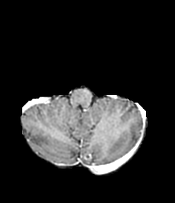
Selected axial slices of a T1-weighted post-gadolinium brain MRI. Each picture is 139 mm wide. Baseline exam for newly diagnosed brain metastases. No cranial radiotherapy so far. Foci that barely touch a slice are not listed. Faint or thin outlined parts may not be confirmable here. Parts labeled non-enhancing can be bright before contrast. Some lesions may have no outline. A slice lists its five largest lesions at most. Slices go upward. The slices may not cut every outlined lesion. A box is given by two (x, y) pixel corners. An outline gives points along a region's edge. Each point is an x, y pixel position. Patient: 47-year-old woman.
Slice 1: Poorly enhancing lesion in the right cerebellar hemisphere, 3 mm, box (44, 111)-(46, 114); enhancing lesion in the cerebellum near the midline, 8 × 6 mm, outline (85, 154) (92, 154) (92, 159) (90, 161) (84, 160) (83, 156).
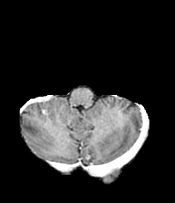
Slice 2: Metastasis in the right cerebellar hemisphere, 6 × 4 mm, outline (41, 110) (47, 110) (48, 114) (47, 115) (42, 114); metastasis in the cerebellum near the midline, 6 × 5 mm, outline (87, 154) (91, 155) (92, 159) (91, 158) (90, 160) (85, 160).
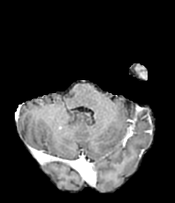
Slice 3: Lesion in the right cerebellar hemisphere, 4 mm, box (59, 126)-(62, 130).
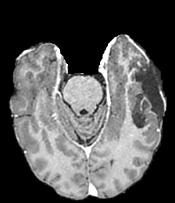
Slice 4: Enhancement along the surgical cavity in the left temporal lobe, 15 mm long and up to 4 mm thick, outline (132, 68) (137, 68) (138, 69) (138, 72) (136, 71) (135, 72) (132, 75) (131, 77) (131, 78) (134, 83) (133, 84) (130, 84) (127, 85) (127, 81) (128, 80) (128, 77) (127, 75) (129, 74); lesion in the left temporo-occipital region, 2 mm, box (131, 135)-(133, 137); enhancement along the surgical cavity in the left temporal lobe, 3 mm, box (138, 62)-(140, 66); enhancement along the surgical cavity in the left temporal lobe, 11 × 6 mm in two parts, parts at outline (144, 97) (148, 99) (149, 103) (145, 100) (141, 104) (141, 101) and (141, 107); surgical cavity in the left temporo-insular region, 39 × 20 mm; parts at outline (137, 68) (151, 68) (155, 72) (155, 80) (163, 98) (163, 109) (158, 112) (151, 112) (148, 92) (135, 88) (131, 76) (138, 71) and outline (138, 98) (141, 99) (142, 114) (146, 116) (143, 116) (141, 118) (142, 118) (145, 117) (146, 118) (145, 127) (143, 128) (136, 127) (133, 123) (133, 119) (132, 118) (133, 108) (136, 105) (136, 101).
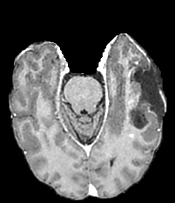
Slice 5: Enhancement along the surgical cavity in the left temporal lobe, 15 × 7 mm in two parts, parts at outline (130, 99) (135, 100) (134, 103) (134, 107) (133, 107) (132, 109) (129, 109) (128, 104) (127, 103) (127, 101) and outline (138, 94) (141, 94) (138, 99) (138, 101) (136, 96); enhancement along the surgical cavity in the left temporal lobe, 11 mm long and up to 3 mm thick, outline (132, 67) (136, 67) (136, 69) (132, 72) (130, 77) (127, 78) (127, 75) (129, 72) (129, 70); lesion in the left temporo-occipital region, 5 mm, box (129, 133)-(134, 138); enhancement along the surgical cavity in the left temporal lobe, 4 mm, box (134, 61)-(138, 65); enhancement along the surgical cavity in the left temporal lobe, 2 mm, box (148, 110)-(150, 112); surgical cavity in the left temporo-insular region, 40 × 22 mm; parts at outline (138, 66) (144, 70) (149, 69) (155, 72) (156, 82) (164, 102) (164, 108) (160, 112) (151, 112) (149, 110) (148, 96) (147, 94) (144, 97) (142, 94) (136, 96) (132, 85) (129, 83) (132, 71) and outline (140, 98) (142, 100) (142, 113) (145, 115) (144, 116) (147, 119) (147, 123) (143, 129) (136, 129) (131, 123) (130, 112) (136, 106) (138, 101) (140, 100).
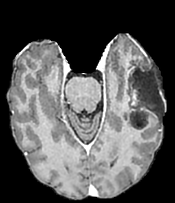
Slice 6: Enhancement along the surgical cavity in the left temporal lobe, 12 × 8 mm in two parts, parts at outline (128, 97) (130, 97) (130, 101) (127, 102) and outline (134, 90) (136, 90) (135, 93) (136, 94) (136, 100) (133, 101) (136, 102) (136, 105) (131, 105) (132, 102) (132, 94); enhancing tissue at the cavity margin in the left temporal lobe, 10 mm long and up to 3 mm thick, outline (133, 66) (136, 67) (129, 73) (129, 77) (127, 77) (127, 71); lesion in the left temporo-occipital region, 4 mm, box (130, 135)-(134, 138); enhancing tissue at the cavity margin in the left temporal lobe, 14 mm long and up to 2 mm thick, (142, 108); surgical cavity in the left temporo-insular region, 51 × 30 mm; outline (139, 66) (143, 70) (154, 70) (164, 102) (164, 109) (159, 113) (150, 112) (145, 107) (141, 109) (147, 120) (141, 130) (130, 124) (130, 98) (127, 94) (129, 72), leaving out outline (134, 90) (136, 90) (136, 92) (135, 93) (136, 94) (136, 100) (135, 101) (136, 102) (136, 105) (131, 105) (132, 103) (132, 102) (133, 102) (132, 101) (132, 99) (131, 98) (132, 96) (132, 94) (133, 94) (134, 93).
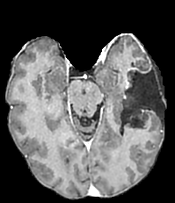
Slice 7: Enhancement along the surgical cavity in the left cerebral hemisphere, 2 mm, box (124, 96)-(126, 98); enhancing tissue at the cavity margin in the left temporal lobe, 4 mm, box (128, 68)-(132, 71); enhancement along the surgical cavity over the left temporal region, 38 mm from end to end in two parts, parts at (151, 65) and outline (151, 111) (153, 111) (154, 113) (151, 113); surgical cavity in the left temporo-insular region, 52 × 40 mm; outline (132, 68) (137, 68) (143, 73) (146, 73) (153, 68) (164, 101) (164, 107) (159, 113) (147, 110) (147, 118) (144, 121) (145, 125) (137, 128) (131, 127) (128, 123) (122, 126) (120, 120) (120, 113) (123, 110) (123, 98) (125, 97) (126, 75) (127, 71).
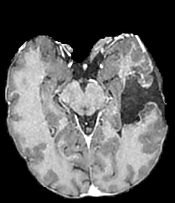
Slice 8: Metastatic lesion in the right cerebral hemisphere, 5 × 3 mm, outline (42, 94) (44, 94) (44, 96) (45, 97) (45, 100) (41, 97) (42, 95); enhancing tissue at the cavity margin in the left subinsular region, 2 mm, box (131, 72)-(132, 75); enhancing tissue at the cavity margin over the left temporal region, 38 mm from end to end in four parts, largest parts at outline (142, 81) (145, 81) (146, 84) (151, 84) (149, 87) (142, 87) (143, 84) and outline (147, 103) (156, 103) (156, 104) (157, 106) (155, 106) (152, 104) (151, 105) (147, 105) and outline (161, 110) (162, 116) (160, 116) (159, 112); surgical cavity in the left temporo-insular region, 50 × 38 mm; outline (130, 70) (137, 70) (141, 74) (143, 87) (148, 87) (151, 84) (154, 78) (149, 73) (155, 71) (160, 90) (163, 94) (163, 105) (158, 107) (155, 103) (148, 103) (149, 107) (142, 114) (141, 122) (135, 125) (122, 125) (119, 113) (120, 94) (123, 91) (125, 76) (129, 74).
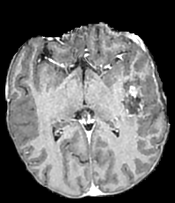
Slice 9: Lesion in the right cerebral hemisphere, 6 × 5 mm, outline (41, 96) (46, 96) (47, 97) (45, 103) (41, 100); enhancement along the surgical cavity in the left subinsular region, 11 × 6 mm, outline (130, 85) (134, 86) (136, 88) (136, 90) (137, 91) (136, 98) (134, 98) (130, 93) (129, 93) (129, 87); enhancing tissue at the cavity margin in the left temporal lobe, 5 × 2 mm, outline (139, 103) (141, 103) (143, 109) (141, 109); enhancing tissue at the cavity margin over the left temporal region, 17 mm long and up to 2 mm thick, outline (153, 73) (154, 74) (156, 77) (156, 82) (157, 83) (157, 88) (158, 89) (158, 94) (157, 93) (156, 92) (156, 86) (155, 85) (155, 82) (154, 81) (154, 78) (153, 77); surgical cavity in the left temporo-insular region, 20 × 15 mm; parts at outline (128, 93) (131, 93) (135, 97) (138, 96) (141, 98) (141, 103) (139, 104) (141, 106) (141, 109) (139, 110) (140, 115) (129, 114) (123, 105) (124, 98) (127, 96) and outline (125, 83) (130, 84) (129, 90) (125, 90) (124, 88).
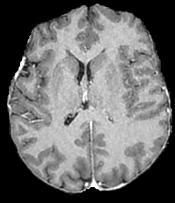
Slice 10: Lesion in the left parietal lobe, 7 × 4 mm, outline (162, 112) (165, 112) (166, 113) (166, 115) (163, 117) (164, 117) (164, 120) (160, 119) (160, 116) (162, 115) (161, 113).
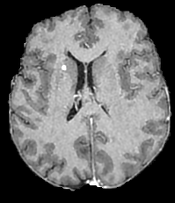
Slice 11: Lesion in the right deep gray matter, 5 × 5 mm, outline (63, 64) (66, 65) (67, 70) (62, 70) (61, 69).
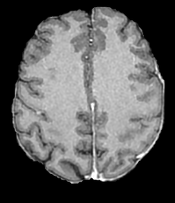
Slice 12: Metastasis in the right frontoparietal region, 4 mm, box (36, 111)-(41, 115).
Outlined metastases on these slices: eight. The largest by volume lies in the cerebellum near the midline and measures 8 × 6 mm. Surgical cavity in the left temporo-insular region, 53 × 38 mm, with 1.3 mL of enhancing tissue at its margin.